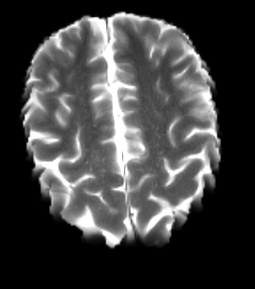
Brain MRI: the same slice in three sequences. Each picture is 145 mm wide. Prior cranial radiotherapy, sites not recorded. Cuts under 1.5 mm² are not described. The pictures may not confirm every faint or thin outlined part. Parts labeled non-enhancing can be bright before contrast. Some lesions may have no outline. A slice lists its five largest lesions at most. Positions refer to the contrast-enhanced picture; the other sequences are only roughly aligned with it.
T2-weighted image.
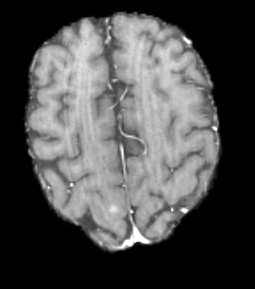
Contrast-enhanced T1-weighted image.
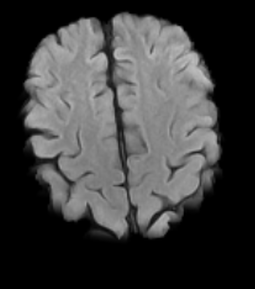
T2 FLAIR image.
This slice shows two metastases. In the right frontoparietal region there is an enhancing lesion, 7 × 5 mm. There is no edema around it at this level. A metastasis in the left frontoparietal region measures 3 mm. There is no edema around it at this level.